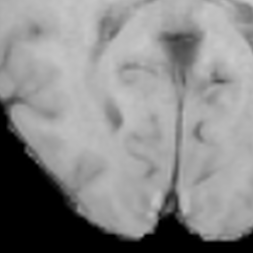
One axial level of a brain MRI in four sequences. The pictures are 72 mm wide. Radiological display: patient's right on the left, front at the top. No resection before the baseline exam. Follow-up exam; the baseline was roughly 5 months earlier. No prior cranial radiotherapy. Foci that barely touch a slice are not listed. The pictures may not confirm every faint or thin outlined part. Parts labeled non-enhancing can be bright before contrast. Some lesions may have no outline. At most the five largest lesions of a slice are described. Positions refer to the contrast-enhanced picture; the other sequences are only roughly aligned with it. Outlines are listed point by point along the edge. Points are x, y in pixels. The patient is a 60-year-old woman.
Unenhanced T1-weighted image.
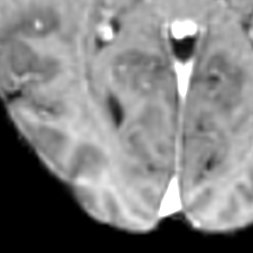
T1-weighted post-gadolinium image.
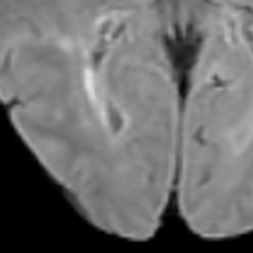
FLAIR image.
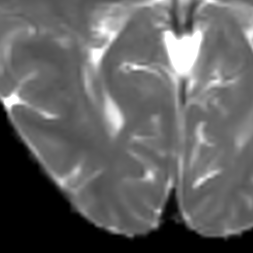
T2-weighted image.
- There is an enhancing lesion in the right occipital lobe, measuring 6 × 4 mm. No surrounding edema is seen on this slice. In the picture: outline (82, 173) (92, 181) (92, 185) (73, 185) (73, 179).